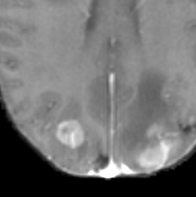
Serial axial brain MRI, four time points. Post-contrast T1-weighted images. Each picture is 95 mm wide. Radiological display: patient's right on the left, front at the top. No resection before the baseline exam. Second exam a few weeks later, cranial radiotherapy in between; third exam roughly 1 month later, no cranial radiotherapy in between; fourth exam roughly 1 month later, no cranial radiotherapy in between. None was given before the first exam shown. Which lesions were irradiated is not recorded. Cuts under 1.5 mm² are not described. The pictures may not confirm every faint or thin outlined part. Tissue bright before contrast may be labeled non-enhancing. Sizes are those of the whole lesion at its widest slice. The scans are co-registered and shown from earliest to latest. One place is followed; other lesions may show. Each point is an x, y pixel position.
First exam: 17 × 14 mm, 1.8 mL, (70, 133).
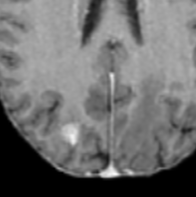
Second exam: 12 × 11 mm, 0.62 mL, (69, 133).
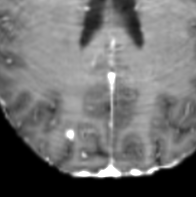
Third exam: 8 × 5 mm, 0.15 mL, (69, 132).
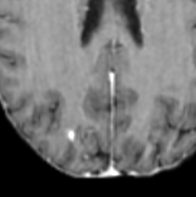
Fourth exam: 8 × 6 mm, 0.13 mL, (70, 132).
The images follow a metastasis in the right parieto-occipital region. On the second exam, it has shrunk from 17 to 12 mm. On the third exam, it has shrunk from 12 to 8 mm (volume 0.62 to 0.15 mL). On the fourth exam, it is about the same size (8 and 8 mm).